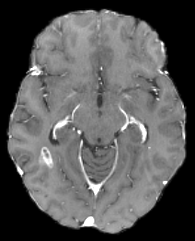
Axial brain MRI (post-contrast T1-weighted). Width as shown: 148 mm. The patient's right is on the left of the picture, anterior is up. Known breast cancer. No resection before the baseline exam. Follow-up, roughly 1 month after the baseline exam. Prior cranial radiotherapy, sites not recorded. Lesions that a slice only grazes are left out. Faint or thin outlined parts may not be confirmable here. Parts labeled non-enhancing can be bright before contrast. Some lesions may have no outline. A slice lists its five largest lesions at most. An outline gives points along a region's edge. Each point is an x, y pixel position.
A metastasis, 18 × 10 mm, lies in the right temporo-occipital region. It has a non-enhancing center. Location in the picture: outline 42,147 47,147 50,150 51,155 53,158 53,168 50,169 47,166 43,166 40,163 40,151 42,149.